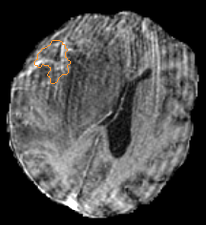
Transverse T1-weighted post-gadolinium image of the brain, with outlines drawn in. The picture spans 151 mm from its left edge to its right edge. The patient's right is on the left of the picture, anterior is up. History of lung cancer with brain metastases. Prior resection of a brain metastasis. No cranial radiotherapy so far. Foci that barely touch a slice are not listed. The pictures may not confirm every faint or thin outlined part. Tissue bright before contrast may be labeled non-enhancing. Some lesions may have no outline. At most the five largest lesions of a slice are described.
Orange: surgical cavity.
{"cavity": "in the right cerebral hemisphere, 31 × 26 mm"}